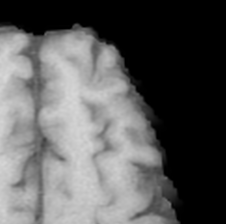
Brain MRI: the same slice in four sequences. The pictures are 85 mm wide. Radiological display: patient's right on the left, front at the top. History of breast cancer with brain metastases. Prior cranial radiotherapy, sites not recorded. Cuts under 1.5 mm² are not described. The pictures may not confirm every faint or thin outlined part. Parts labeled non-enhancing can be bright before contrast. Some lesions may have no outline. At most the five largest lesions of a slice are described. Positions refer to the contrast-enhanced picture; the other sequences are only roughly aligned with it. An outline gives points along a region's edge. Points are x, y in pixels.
Pre-contrast T1-weighted image.
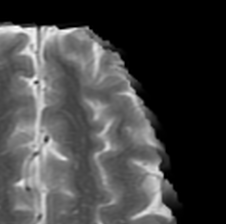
T2-weighted image.
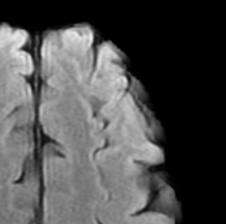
T2 FLAIR image.
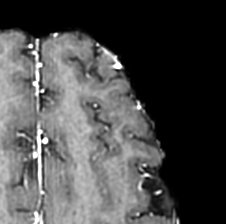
T1-weighted post-gadolinium image.
At the surface of the left frontal lobe there is a metastatic lesion, 7 × 2 mm. Position: outline 104,49 113,52 119,62 118,63 114,62 108,54 104,53.